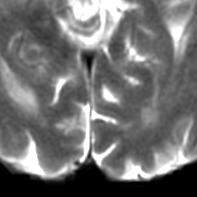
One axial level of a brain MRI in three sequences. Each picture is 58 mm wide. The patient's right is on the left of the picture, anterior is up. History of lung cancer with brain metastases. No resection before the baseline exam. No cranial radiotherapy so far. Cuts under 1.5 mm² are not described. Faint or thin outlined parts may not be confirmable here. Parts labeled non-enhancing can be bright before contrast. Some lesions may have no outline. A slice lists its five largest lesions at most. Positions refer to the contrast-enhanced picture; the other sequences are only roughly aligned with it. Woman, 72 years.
T2-weighted image.
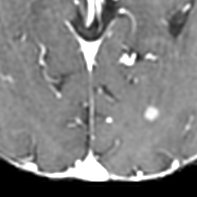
Post-contrast T1-weighted image.
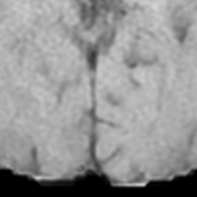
Unenhanced T1-weighted image.
{"lesion 1": "metastasis in the left parieto-occipital region, 5 × 5 mm"}